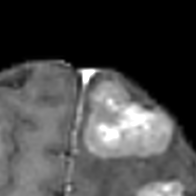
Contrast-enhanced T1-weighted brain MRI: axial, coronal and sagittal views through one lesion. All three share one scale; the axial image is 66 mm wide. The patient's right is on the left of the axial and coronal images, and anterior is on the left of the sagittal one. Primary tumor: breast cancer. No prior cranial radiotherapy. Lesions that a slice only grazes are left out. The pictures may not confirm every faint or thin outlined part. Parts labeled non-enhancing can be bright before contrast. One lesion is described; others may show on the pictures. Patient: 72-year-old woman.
Axial: 32 × 26 mm.
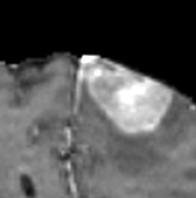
Coronal: 35 × 23 mm.
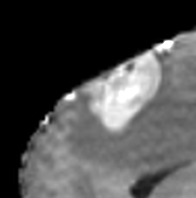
Sagittal: 31 × 22 mm.
Findings: There is an enhancing lesion in the left frontal lobe. Overall size: 32 × 26 mm axially, 29 mm craniocaudally; volume 8.3 mL.